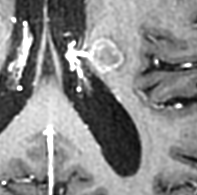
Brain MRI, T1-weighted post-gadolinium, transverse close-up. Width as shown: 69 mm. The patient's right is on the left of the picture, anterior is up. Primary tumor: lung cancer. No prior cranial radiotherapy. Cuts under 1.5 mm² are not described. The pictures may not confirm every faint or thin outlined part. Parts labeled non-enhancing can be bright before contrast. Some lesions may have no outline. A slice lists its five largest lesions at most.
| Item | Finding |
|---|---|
| Lesion 1 | metastasis in the left subinsular region, 14 × 12 mm, rim-enhancing |